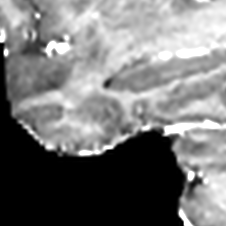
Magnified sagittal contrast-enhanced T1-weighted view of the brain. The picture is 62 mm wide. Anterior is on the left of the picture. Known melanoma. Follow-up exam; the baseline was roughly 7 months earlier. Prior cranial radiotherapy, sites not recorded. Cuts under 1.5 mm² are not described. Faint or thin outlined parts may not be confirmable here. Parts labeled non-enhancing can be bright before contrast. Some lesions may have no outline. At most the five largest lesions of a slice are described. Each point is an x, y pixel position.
- There is a poorly enhancing lesion in the right temporal lobe, measuring 3 mm. Position: (95, 142).